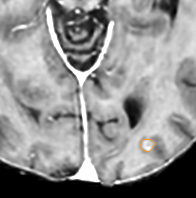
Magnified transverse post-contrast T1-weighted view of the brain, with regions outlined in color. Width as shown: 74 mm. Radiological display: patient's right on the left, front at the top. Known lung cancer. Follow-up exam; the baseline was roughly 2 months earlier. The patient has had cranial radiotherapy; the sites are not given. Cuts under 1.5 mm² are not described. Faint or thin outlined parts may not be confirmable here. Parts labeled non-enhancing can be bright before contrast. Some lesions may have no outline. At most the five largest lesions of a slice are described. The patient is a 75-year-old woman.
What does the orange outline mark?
In the left occipital lobe there is a faint lesion, 5 × 5 mm.